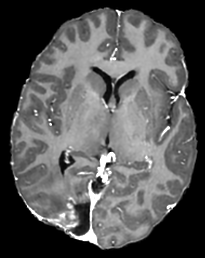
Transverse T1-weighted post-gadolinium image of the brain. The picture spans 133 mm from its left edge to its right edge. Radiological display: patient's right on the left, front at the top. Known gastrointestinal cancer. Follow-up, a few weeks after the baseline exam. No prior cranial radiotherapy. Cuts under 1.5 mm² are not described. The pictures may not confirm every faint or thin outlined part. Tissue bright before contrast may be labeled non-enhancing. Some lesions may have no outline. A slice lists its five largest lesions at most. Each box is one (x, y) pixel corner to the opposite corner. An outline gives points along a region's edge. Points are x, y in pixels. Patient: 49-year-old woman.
Postoperative cavity near the tentorium on the right, 27 × 25 mm. Position: box (53, 201) to (91, 237). Enhancing tissue at the cavity margin, 17 × 10 mm in two parts, lies in the right cerebral hemisphere. Position: parts at outline 68,202 75,208 76,214 73,213 68,213 66,216 66,220 67,222 63,222 60,213 65,212 68,210 67,209 67,203 and box (68, 197) to (75, 202).